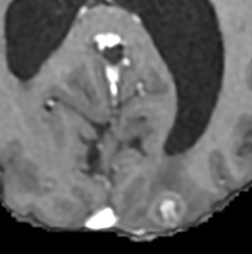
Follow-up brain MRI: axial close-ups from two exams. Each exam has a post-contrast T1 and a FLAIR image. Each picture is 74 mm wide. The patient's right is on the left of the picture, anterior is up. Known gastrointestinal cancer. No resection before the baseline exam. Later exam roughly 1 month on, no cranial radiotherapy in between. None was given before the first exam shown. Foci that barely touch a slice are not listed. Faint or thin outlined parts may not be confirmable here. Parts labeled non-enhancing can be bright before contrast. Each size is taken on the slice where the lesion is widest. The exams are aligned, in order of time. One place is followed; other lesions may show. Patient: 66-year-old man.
First exam: 13 × 13 mm, 0.75 mL, faint.
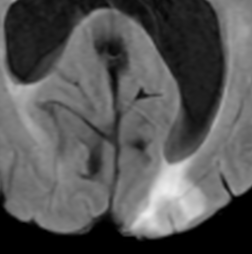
First exam, FLAIR: edema 27 × 20 mm at this level, 4.4 mL in all.
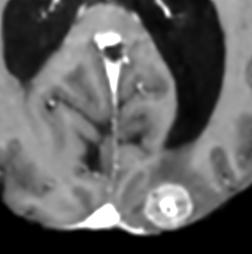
Second exam: 16 × 15 mm, 1.6 mL.
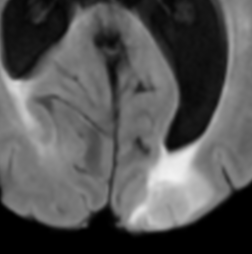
Second exam, FLAIR: edema 32 × 23 mm at this level, 6.6 mL in all.
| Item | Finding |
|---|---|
| Lesion | lesion in the left occipital lobe |
| Second exam | increased from 13 to 16 mm |
| Edema | increased, 4.4 to 6.6 mL |